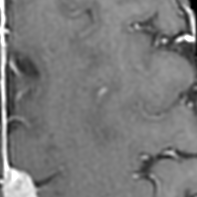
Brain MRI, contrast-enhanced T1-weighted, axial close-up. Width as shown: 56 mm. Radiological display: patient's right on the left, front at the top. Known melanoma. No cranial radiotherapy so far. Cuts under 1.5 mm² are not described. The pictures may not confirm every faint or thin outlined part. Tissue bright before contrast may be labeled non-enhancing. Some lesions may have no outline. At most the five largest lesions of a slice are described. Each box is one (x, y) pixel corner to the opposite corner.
An enhancing metastasis in the left frontoparietal region measures 12 × 10 mm in the part shown. In the picture: box (4, 168) to (39, 196). A poorly enhancing lesion in the left frontal lobe measures 4 mm. In the picture: box (98, 87) to (108, 98).